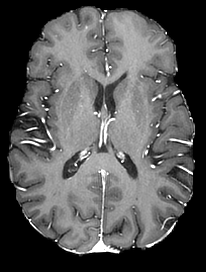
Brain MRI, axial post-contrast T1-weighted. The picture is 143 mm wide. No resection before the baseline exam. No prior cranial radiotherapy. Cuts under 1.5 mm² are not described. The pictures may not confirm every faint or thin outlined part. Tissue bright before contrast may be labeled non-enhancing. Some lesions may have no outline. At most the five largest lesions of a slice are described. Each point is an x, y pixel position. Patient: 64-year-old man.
- This slice shows three metastases.
- In the right frontal lobe there is an enhancing lesion, 3 mm. Position: (86, 26).
- An enhancing metastasis in the paramedian frontal region measures 2 mm. Location in the picture: (100, 20).
- There is an enhancing metastasis in the left fronto-insular region, measuring 4 mm. Position: (160, 96).